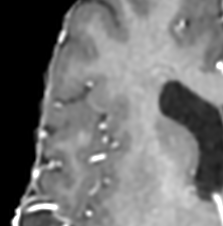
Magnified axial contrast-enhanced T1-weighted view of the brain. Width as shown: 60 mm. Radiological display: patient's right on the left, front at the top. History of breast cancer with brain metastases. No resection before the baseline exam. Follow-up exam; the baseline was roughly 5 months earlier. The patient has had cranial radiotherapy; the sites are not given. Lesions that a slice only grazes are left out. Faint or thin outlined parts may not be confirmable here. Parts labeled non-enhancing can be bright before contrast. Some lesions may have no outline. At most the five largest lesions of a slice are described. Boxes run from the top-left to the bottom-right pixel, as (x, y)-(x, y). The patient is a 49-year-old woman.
There is an enhancing lesion in the right frontal lobe, measuring 3 mm. In the picture: box (78, 130)-(86, 141).